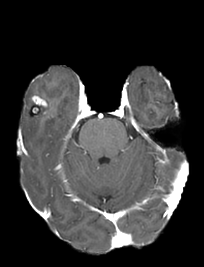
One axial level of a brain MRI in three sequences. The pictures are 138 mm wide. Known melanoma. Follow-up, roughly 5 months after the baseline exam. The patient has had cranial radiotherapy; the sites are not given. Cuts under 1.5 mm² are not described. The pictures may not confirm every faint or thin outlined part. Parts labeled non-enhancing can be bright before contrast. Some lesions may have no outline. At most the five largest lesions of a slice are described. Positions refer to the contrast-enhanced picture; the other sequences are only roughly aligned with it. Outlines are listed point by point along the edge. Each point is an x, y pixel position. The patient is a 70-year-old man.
Contrast-enhanced T1-weighted image.
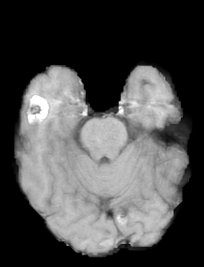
Unenhanced T1-weighted image.
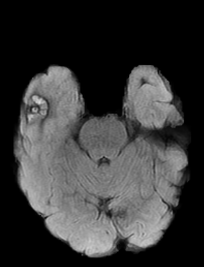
T2 FLAIR image.
Findings: This slice shows two metastases. A metastasis in the right temporal lobe measures 21 × 14 mm. It has a part labeled non-enhancing. No surrounding edema is seen on this slice. Position: outline 35,95 43,97 48,101 49,114 43,123 35,123 32,126 28,123 28,112 33,114 33,108 35,107 39,108 39,113 41,110 41,108 36,105 30,106 30,99. There is a metastasis near the tentorium on the left, measuring 7 × 5 mm. It has a part labeled non-enhancing. Position: outline 117,216 121,216 121,218 124,219 126,223 119,224 117,221.
Impression: Multiple brain metastases.